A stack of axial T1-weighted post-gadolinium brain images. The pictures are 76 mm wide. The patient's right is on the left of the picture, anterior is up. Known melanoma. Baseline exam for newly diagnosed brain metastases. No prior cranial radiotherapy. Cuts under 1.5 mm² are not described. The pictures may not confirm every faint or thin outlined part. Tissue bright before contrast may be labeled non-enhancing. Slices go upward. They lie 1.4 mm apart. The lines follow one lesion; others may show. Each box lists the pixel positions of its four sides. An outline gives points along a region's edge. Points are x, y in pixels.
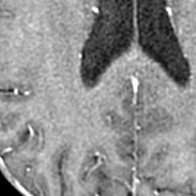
Slice 1: the lesion has no outline here.
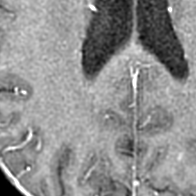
Slice 2: 2 mm, faint, box left=84, top=107, right=89, bottom=111.
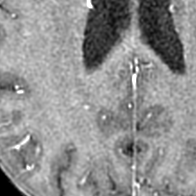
Slice 3: 3 mm, box left=84, top=104, right=89, bottom=111.
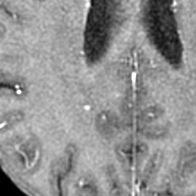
Slice 4: 3 mm, box left=84, top=104, right=89, bottom=111.
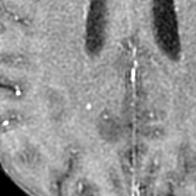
Slice 5: 4 mm, box left=84, top=102, right=91, bottom=113.
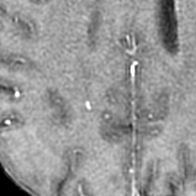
Slice 6: 5 mm, box left=86, top=100, right=92, bottom=111.
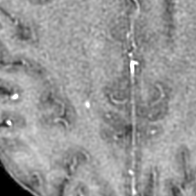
Slice 7: 4 mm, box left=84, top=100, right=91, bottom=111.
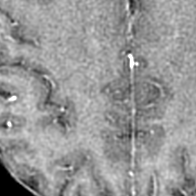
Slice 8: 5 × 3 mm, with a part labeled non-enhancing, outline (87, 97) (92, 100) (90, 112) (83, 109).
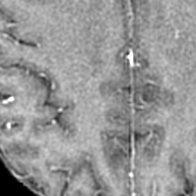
Slice 9: 3 mm, box left=84, top=104, right=91, bottom=111.
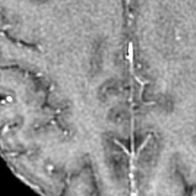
Slice 10: 3 mm, box left=84, top=104, right=91, bottom=111.
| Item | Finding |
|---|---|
| Lesion | metastatic lesion in the right parietal lobe |
| Size | 5 × 3 mm axial, 13 mm high, 0.09 mL |
| Part labeled non-enhancing | 70% |